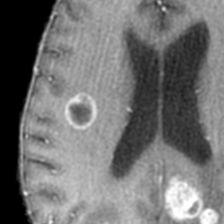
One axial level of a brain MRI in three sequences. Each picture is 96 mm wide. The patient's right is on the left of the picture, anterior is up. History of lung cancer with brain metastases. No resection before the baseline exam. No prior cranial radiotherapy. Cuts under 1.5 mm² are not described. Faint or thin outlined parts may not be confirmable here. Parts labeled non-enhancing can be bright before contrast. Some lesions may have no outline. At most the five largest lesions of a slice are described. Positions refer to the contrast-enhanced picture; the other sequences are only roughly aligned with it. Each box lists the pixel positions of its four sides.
Post-contrast T1-weighted image.
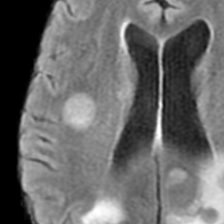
T2 FLAIR image.
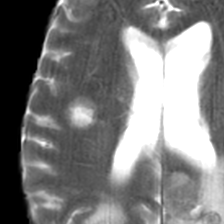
T2-weighted image.
Findings: A metastasis in the right cerebral hemisphere measures 16 × 16 mm. A rim of enhancement surrounds a non-enhancing core. In the picture: box left=63, top=93, right=98, bottom=130. In the left frontoparietal region there is an enhancing lesion, 27 × 18 mm in the part shown. A small part of it does not enhance. Surrounding edema measures 32 × 28 mm on this slice. Location in the picture: box left=164, top=176, right=219, bottom=223.
Impression: Multiple brain metastases.